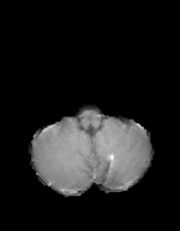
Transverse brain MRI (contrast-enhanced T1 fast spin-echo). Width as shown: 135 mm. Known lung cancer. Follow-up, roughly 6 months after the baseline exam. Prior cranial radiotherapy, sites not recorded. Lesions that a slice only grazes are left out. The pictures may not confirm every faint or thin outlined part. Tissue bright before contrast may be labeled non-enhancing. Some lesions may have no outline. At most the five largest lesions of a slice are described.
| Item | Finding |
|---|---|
| Cavity | in the left cerebellar hemisphere, 17 × 7 mm |
| Lesion 1 | enhancing tissue at the cavity margin in the left cerebellar hemisphere, 9 × 6 mm in two parts |